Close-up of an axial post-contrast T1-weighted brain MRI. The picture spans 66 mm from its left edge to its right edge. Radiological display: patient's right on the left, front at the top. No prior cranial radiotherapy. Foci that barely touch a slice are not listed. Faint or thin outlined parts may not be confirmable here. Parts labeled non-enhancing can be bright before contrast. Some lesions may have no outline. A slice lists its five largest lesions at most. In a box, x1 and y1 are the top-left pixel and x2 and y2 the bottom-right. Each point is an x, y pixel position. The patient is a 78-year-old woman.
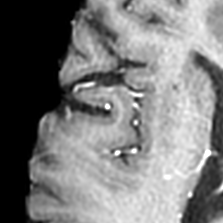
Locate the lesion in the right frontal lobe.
Box x1=107 y1=87 x2=114 y2=92.
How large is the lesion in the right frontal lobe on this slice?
About 2 mm.
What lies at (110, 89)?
An enhancing metastasis in the right frontal lobe measures 2 mm.